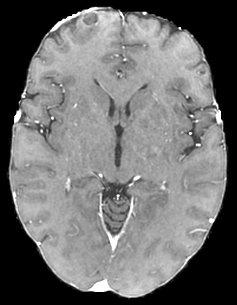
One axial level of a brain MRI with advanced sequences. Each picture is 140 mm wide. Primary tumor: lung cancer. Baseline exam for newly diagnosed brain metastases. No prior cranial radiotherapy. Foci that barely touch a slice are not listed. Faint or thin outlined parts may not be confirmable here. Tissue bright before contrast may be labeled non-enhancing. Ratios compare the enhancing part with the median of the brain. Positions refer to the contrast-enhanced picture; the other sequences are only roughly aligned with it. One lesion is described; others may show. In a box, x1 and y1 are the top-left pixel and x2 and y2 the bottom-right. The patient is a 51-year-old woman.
Contrast-enhanced T1-weighted image.
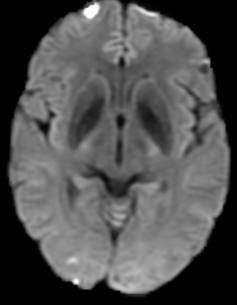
Diffusion-weighted image.
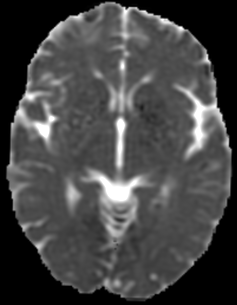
ADC map.
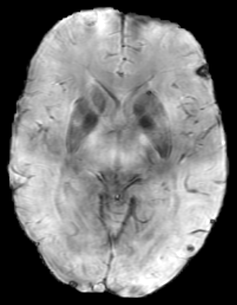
Susceptibility-weighted image.
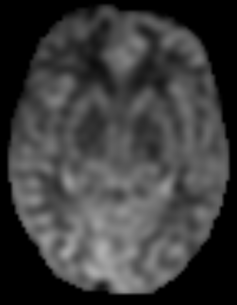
ASL perfusion image.
Findings: A lesion, 11 × 10 mm, lies in the right frontal lobe. It enhances as a rim around a non-enhancing center. Location in the picture: box x1=84 y1=10 x2=102 y2=26. There is no marked susceptibility signal loss in it.